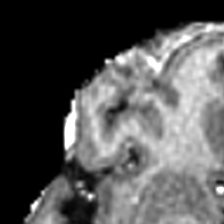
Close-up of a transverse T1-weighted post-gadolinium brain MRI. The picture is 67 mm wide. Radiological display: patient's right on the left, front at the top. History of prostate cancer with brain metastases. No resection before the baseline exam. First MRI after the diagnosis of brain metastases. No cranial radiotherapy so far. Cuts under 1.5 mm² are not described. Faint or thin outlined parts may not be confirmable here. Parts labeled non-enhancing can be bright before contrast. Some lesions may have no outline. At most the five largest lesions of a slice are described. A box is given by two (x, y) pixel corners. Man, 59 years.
Over the right frontal region there is a sheet-like enhancing lesion, 9 × 4 mm. Location in the picture: box (115, 46)-(143, 65). A plaque-like enhancing deposit, 22 mm from end to end in three parts in the part shown, lies over the right frontal region. Location in the picture: parts at box (153, 34)-(167, 42) and box (168, 23)-(202, 42) and box (214, 24)-(223, 32).